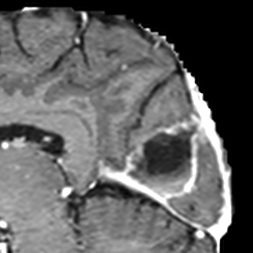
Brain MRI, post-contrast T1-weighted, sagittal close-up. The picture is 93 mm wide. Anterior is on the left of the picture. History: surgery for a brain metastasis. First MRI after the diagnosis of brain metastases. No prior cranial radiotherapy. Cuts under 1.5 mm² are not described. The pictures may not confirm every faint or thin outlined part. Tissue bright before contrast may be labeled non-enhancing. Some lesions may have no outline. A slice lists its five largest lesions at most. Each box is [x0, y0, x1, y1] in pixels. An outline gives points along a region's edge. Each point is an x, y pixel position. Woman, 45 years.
- Postoperative cavity in the right parieto-occipital region, 28 × 27 mm. Position: box [131, 128, 196, 195].
- Enhancement along the surgical cavity, 31 × 26 mm in four parts, lies in the right parieto-occipital region. Position: largest parts at box [157, 120, 203, 136] and outline 185,182 188,184 187,194 186,195 183,195 180,197 169,197 168,196 168,193 173,193 176,191 179,191 and box [191, 134, 199, 181].